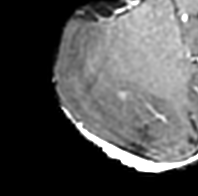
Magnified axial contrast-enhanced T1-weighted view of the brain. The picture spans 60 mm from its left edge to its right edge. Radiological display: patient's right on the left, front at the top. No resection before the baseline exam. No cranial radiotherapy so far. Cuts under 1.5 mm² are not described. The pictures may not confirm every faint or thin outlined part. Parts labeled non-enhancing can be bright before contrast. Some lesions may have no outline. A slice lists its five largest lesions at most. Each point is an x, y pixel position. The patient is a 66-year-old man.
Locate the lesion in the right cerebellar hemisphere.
(121, 95).
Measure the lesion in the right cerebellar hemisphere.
About 4 mm.